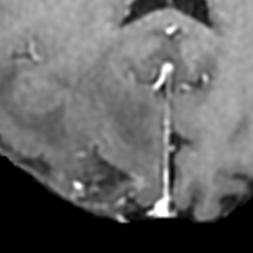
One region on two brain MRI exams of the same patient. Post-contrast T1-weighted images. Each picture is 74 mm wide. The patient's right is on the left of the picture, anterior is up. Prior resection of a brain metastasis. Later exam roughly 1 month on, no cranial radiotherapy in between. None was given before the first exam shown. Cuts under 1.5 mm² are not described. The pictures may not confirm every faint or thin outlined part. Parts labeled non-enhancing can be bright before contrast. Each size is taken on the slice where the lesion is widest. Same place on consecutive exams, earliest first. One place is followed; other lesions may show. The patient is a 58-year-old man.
First exam: 12 × 5 mm, 0.08 mL, faint.
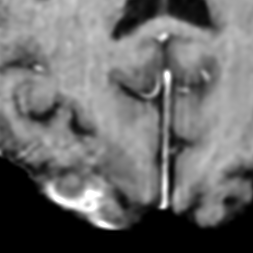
Second exam: no lesion outlined at this place.
The images follow enhancing tissue at the cavity margin in the right frontoparietal region. On the second exam, it is no longer outlined (previously 12 mm).